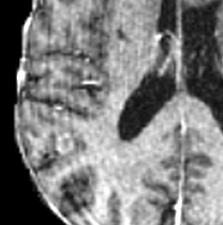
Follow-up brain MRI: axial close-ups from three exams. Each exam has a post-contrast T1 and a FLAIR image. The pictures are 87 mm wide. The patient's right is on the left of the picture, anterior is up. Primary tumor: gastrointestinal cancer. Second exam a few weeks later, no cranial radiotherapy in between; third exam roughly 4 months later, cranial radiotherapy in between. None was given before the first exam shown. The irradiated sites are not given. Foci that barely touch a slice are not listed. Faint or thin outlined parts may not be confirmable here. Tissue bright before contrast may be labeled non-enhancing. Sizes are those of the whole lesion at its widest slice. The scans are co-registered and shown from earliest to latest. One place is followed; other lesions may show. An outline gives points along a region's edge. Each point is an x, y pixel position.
First exam: 8 × 8 mm, 0.21 mL, outline 64,132 73,140 73,150 59,152 55,150 55,144.
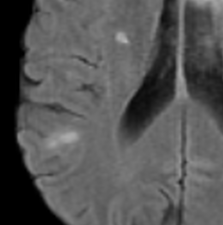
First exam, FLAIR: edema 8 × 4 mm at this level, 0.35 mL in all.
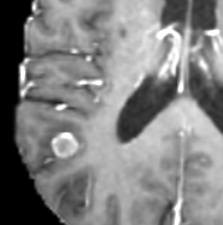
Second exam: 12 × 11 mm, 0.63 mL, outline 59,132 72,132 79,141 79,149 73,156 58,158 52,152 52,138.
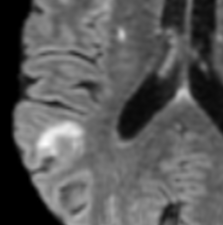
Second exam, FLAIR: edema 20 × 15 mm at this level, 1.8 mL in all.
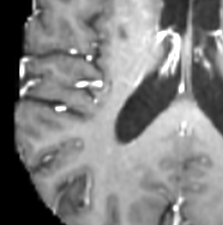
Third exam: no lesion outlined at this place.
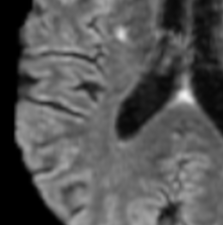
Third exam, FLAIR image.
{"lesion": "metastasis in the right temporoparietal region", "second exam": "has grown from 8 to 12 mm", "third exam": "is no longer outlined (previously 12 mm)"}